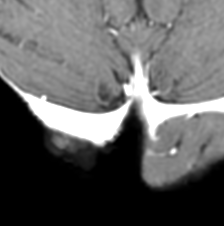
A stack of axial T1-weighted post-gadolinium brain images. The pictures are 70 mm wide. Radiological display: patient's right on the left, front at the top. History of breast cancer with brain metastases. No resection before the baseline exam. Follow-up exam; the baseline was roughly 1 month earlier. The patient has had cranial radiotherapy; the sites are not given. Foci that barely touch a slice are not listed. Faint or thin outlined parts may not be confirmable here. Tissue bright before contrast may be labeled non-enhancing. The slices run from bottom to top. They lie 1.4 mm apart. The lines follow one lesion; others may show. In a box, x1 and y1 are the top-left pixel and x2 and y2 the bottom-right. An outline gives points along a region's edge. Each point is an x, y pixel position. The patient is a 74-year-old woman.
Slice 1: the lesion has no outline here.
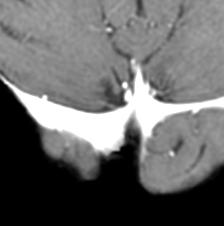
Slice 2: 2 mm, faint, box x1=167 y1=68 x2=174 y2=75.
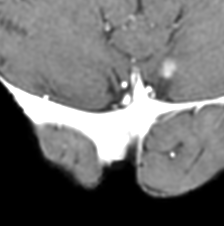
Slice 3: 8 × 6 mm, outline 168,57 178,61 178,70 167,80 158,75 158,69.
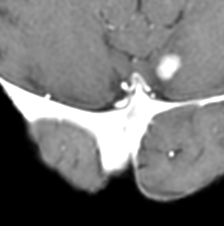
Slice 4: 10 × 8 mm, outline 165,52 182,56 182,68 172,80 159,80 154,70.
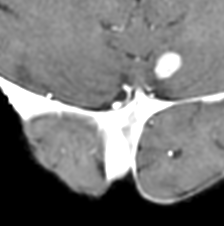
Slice 5: 11 × 9 mm, outline 167,51 175,51 181,55 182,66 172,80 159,80 153,74 153,65 158,56.
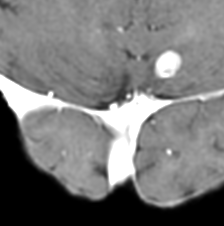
Slice 6: 11 × 9 mm, outline 165,51 175,51 182,56 180,70 172,80 159,80 153,74 153,63.
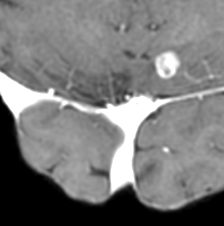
Slice 7: 10 × 9 mm, outline 162,51 173,51 180,60 178,74 172,80 159,80 153,69 154,57.
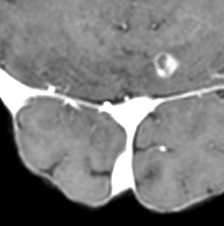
Slice 8: 10 × 9 mm, with a non-enhancing core, outline 160,51 173,53 181,62 170,81 158,77 150,62.
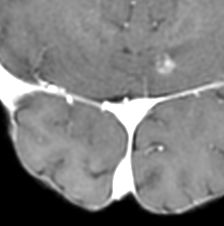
Slice 9: 9 × 8 mm, outline 158,51 167,51 177,61 178,70 173,75 158,75 154,71 153,56.
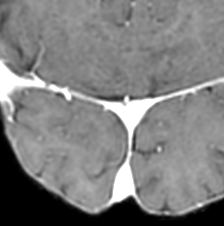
Slice 10: 5 × 3 mm, faint, outline 163,55 168,55 169,59 167,62 167,67 165,69 160,69 158,68 158,62.
- There is an enhancing nodule in the left cerebellar hemisphere.
- It measures 11 × 9 mm in the axial plane and 12 mm in total height, with a volume of 0.52 mL.